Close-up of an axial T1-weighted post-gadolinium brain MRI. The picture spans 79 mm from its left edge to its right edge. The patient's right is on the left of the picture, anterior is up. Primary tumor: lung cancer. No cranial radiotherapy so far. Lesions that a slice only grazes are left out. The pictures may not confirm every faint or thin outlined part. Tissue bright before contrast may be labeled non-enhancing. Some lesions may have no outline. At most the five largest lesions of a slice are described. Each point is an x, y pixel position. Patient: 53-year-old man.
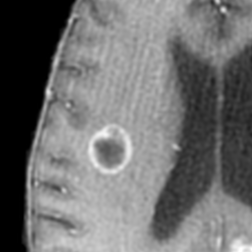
- An enhancing metastasis in the right cerebral hemisphere measures 17 × 15 mm. It is ring-enhancing. In the picture: (109, 150).
- In the left frontoparietal region there is a metastasis, 8 × 6 mm in the part shown. Position: (239, 244).